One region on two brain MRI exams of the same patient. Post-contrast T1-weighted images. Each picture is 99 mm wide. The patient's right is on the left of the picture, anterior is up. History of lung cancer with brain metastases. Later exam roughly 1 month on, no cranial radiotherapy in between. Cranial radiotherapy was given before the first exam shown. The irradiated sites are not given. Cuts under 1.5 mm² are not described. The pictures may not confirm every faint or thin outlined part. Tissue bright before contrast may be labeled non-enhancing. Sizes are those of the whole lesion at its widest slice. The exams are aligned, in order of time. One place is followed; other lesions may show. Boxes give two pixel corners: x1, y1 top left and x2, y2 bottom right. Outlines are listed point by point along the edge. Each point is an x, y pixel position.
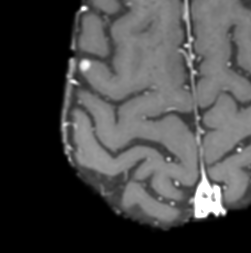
First exam: 6 × 5 mm, 0.07 mL, outline 84,58 89,58 92,62 89,71 82,71 79,67 80,61.
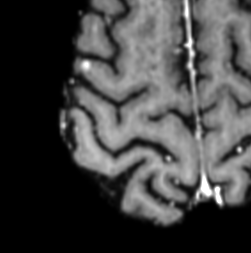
Second exam: 5 mm, 0.05 mL, box x1=81 y1=60 x2=92 y2=71.
Target: a lesion in the right frontal lobe. On the second exam, it measures 5 mm against 6 mm before (volume 0.07 to 0.05 mL).